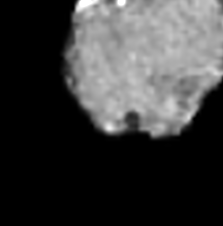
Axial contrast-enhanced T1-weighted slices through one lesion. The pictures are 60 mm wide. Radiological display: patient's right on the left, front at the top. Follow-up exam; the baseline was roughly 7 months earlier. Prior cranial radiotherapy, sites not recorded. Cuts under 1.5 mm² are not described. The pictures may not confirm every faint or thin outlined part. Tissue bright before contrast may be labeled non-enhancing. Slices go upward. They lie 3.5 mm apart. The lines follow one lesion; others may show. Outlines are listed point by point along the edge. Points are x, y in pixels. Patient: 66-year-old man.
Slice 1: the lesion has no outline here.
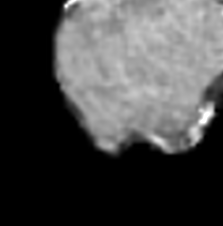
Slice 2: 14 mm from end to end in two parts, faint, parts at outline 130,122 136,122 138,123 138,127 137,128 129,128 128,127 128,123 and outline 149,130 153,135 162,136 165,141 172,146 172,153 166,154 151,138 147,138 146,131.
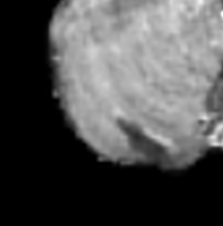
Slice 3: 19 mm from end to end in two parts, faint, parts at outline 111,109 124,109 128,113 129,119 110,117 109,111 and outline 145,128 151,128 154,131 154,133 158,136 162,136 164,138 171,138 172,139 172,145 171,146 163,146 161,145 159,141 156,138 152,138 148,136 145,132.
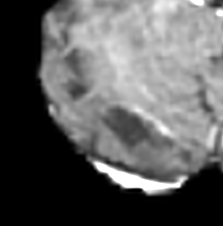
Slice 4: 21 mm long and up to 3 mm thick, outline 126,101 134,101 141,109 150,112 155,120 161,120 166,127 176,130 178,132 177,138 162,135 161,132 154,127 154,122 152,120 139,120 125,104 105,104.
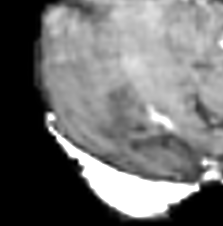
Slice 5: 15 mm long and up to 5 mm thick, outline 147,102 151,102 165,117 176,122 180,134 161,123 157,136 129,138 129,130 144,130 146,127 141,120 131,117 130,111 136,109 139,115 143,117 146,114.
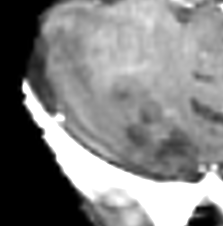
Slice 6: 5 × 3 mm, faint, outline 166,109 178,110 180,113 180,122 175,123 170,118 165,117 164,111.
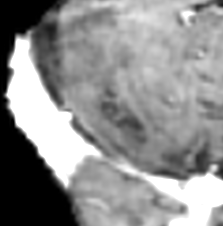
Slice 7: the lesion has no outline here.
{"lesion": "enhancement along the surgical cavity over the right cerebellar hemisphere", "size": "22 mm in the axial plane and 18 mm in height, 0.50 mL"}